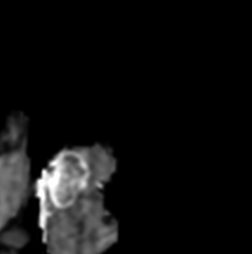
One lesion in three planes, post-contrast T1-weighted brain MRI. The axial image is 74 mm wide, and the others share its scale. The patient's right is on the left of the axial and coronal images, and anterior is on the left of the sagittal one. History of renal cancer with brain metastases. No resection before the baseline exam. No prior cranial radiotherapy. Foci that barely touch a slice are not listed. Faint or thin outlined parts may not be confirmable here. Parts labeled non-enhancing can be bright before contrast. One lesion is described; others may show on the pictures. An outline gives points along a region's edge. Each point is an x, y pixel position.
Axial: 18 × 12 mm, outline (64, 148) (79, 151) (91, 175) (71, 206) (55, 207) (46, 182) (53, 172) (57, 153).
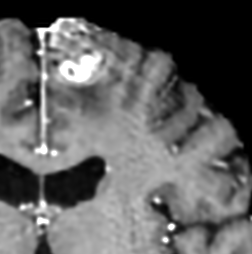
Coronal: 14 × 11 mm, outline (55, 18) (79, 18) (90, 32) (89, 49) (67, 54) (50, 47) (48, 27).
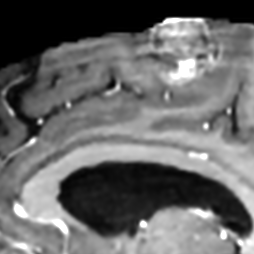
Sagittal: 18 × 11 mm, outline (164, 18) (202, 18) (209, 37) (199, 31) (198, 38) (191, 44) (193, 52) (184, 52) (178, 47) (173, 49) (173, 54) (160, 51) (163, 42) (155, 39) (150, 43) (147, 38) (149, 29).
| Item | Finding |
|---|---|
| Lesion | thin, surface-based enhancing metastasis over the left frontal region |
| Size | 18 mm in the axial plane and 10 mm in height, 1.0 mL |